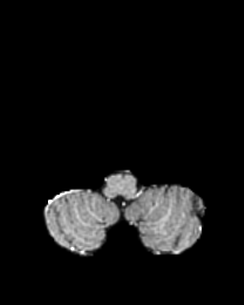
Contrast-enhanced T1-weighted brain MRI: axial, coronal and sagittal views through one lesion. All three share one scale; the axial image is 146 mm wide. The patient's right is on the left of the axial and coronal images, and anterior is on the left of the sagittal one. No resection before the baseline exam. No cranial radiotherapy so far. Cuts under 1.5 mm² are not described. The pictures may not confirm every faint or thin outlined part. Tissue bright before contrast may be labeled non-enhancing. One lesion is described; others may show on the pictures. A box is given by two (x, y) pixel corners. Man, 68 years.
Axial: 12 × 11 mm, box (159, 225)-(178, 243).
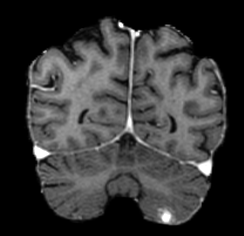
Coronal: 17 × 14 mm, box (157, 196)-(178, 224).
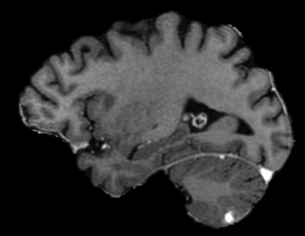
Sagittal: 19 × 10 mm, box (224, 193)-(242, 224).
{"lesion": "metastatic lesion in the left cerebellar hemisphere", "size": "12 × 11 mm axial, 18 mm high, 0.83 mL", "part labeled non-enhancing": "76%"}